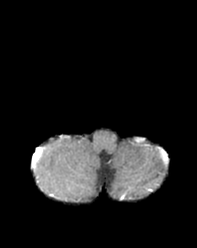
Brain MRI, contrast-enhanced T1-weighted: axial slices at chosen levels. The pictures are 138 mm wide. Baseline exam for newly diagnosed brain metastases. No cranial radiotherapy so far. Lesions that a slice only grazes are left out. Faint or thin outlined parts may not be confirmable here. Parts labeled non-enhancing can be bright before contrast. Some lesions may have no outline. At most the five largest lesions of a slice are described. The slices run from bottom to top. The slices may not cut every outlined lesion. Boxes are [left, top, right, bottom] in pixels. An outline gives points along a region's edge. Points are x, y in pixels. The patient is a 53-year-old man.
Slice 1: No metastasis is outlined at this level.
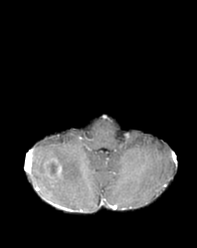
Slice 2: Lesion near the tentorium on the right, 16 × 14 mm, outline 53,156 64,167 58,181 48,178 42,170 42,163.
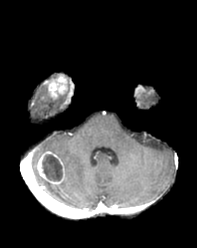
Slice 3: Ring-enhancing metastasis near the tentorium on the right, 26 × 19 mm; metastatic lesion in the right temporal lobe, 20 × 14 mm; lesion in the right posterior fossa, 6 × 6 mm in two parts, parts at box [83, 130, 85, 135] and box [87, 130, 91, 136].
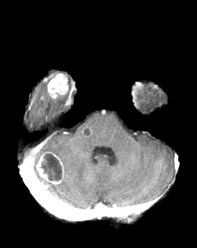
Slice 4: Ring-enhancing lesion near the tentorium on the right, 26 × 20 mm; metastatic lesion in the right temporal lobe, 21 × 16 mm; faint lesion in the right posterior fossa, 8 × 8 mm, outline 83,127 91,127 93,130 93,134 88,138 84,137 82,135.
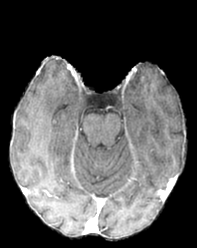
Slice 5: Poorly enhancing lesion in the right temporal lobe, 4 mm, box [52, 119, 57, 125].
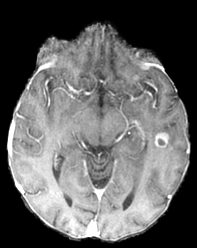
Slice 6: Lesion in the left frontotemporal region, 5 × 5 mm, outline 133,75 139,75 140,79 134,81; enhancing lesion in the left temporal lobe, 13 × 12 mm.
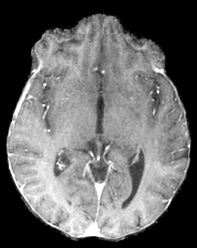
Slice 7: Lesion in the right temporo-insular region, 3 mm, box [43, 130, 47, 133].
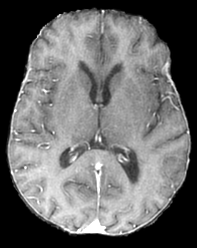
Slice 8: No metastasis recorded here.
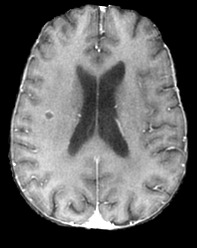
Slice 9: Faint lesion in the right cerebral hemisphere, 9 × 8 mm, outline 45,110 51,110 55,113 55,119 53,121 46,121 43,119 43,113.
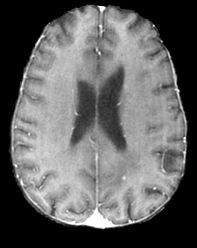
Slice 10: Metastasis in the left parietal lobe, 4 mm.
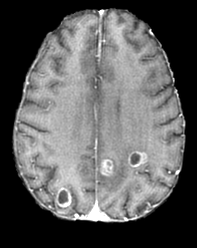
Slice 11: Ring-enhancing lesion in the right parietal lobe, 15 × 12 mm; metastasis in the left parietal lobe, 13 × 10 mm; enhancing lesion in the left frontoparietal region, 16 × 12 mm.
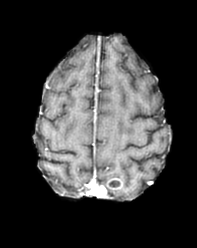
Slice 12: Enhancing lesion in the left parietal lobe, 13 × 10 mm.
13 metastases are outlined on this exam, with a total volume of 12 mL. The largest by volume, 26 × 19 mm, is near the tentorium on the right.